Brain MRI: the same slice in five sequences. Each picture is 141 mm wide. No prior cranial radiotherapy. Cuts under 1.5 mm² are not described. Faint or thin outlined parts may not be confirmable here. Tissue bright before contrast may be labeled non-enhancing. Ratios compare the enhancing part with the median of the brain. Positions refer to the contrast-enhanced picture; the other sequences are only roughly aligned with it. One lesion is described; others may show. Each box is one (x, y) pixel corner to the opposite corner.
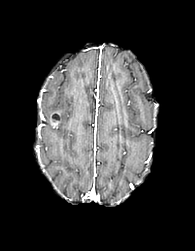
T1-weighted post-gadolinium image.
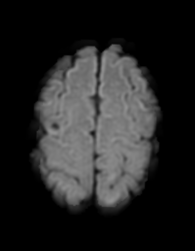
Diffusion-weighted image.
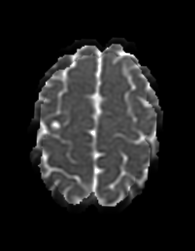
ADC map.
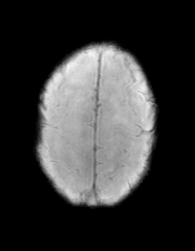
Susceptibility-weighted image.
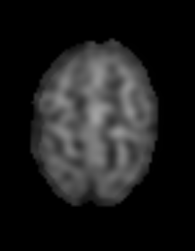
ASL perfusion image.
There is a metastasis in the right frontal lobe, measuring 13 × 9 mm. It enhances as a rim around a non-enhancing center. Location in the picture: box (50, 111) to (61, 128). The ADC of the enhancing part is about 1.8 times that of brain. There is no marked susceptibility signal loss in it. The ASL signal of the enhancing part is about 0.9 times that of brain.